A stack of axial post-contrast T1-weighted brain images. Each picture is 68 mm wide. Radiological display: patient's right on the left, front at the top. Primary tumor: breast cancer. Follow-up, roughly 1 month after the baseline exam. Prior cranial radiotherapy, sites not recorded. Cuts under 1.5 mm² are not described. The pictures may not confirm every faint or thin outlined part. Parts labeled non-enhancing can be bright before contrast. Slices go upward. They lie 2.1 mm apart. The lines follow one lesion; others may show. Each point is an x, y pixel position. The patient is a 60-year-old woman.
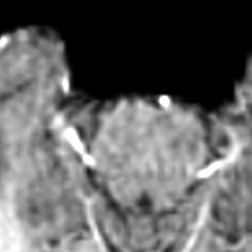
Slice 1: the lesion has no outline here.
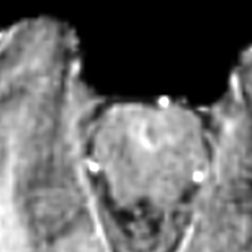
Slice 2: 9 × 6 mm, with a non-enhancing core, (148, 138).
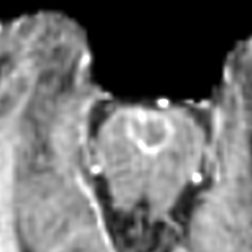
Slice 3: 14 × 13 mm, with a non-enhancing core, (150, 131).
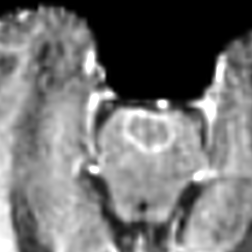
Slice 4: 16 × 12 mm, with a non-enhancing core, (150, 134).
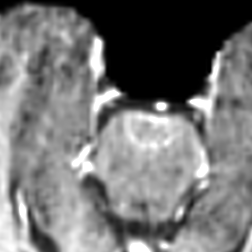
Slice 5: 15 × 13 mm, with a non-enhancing core, (145, 133).
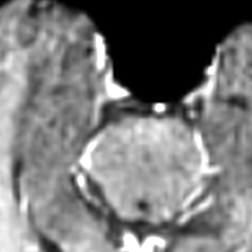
Slice 6: 9 × 7 mm, (149, 131).
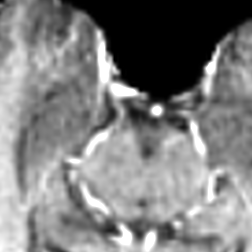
Slice 7: the lesion has no outline here.
{"lesion": "centrally non-enhancing metastasis in the brainstem", "size": "16 × 12 mm axial, 11 mm high, 1.0 mL", "non-enhancing core": "36%"}